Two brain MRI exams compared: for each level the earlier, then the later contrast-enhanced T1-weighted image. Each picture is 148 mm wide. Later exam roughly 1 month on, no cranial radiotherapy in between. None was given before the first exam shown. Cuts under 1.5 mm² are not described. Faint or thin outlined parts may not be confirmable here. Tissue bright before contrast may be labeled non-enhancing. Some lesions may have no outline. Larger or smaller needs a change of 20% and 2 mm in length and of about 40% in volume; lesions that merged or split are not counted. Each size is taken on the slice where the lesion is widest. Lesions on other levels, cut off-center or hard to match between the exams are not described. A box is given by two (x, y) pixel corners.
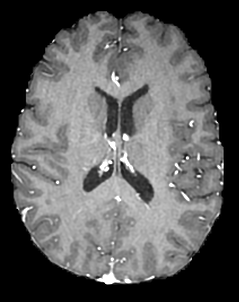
Level 1, earlier: no lesion outlined.
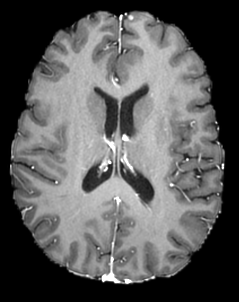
Level 1, later: the lesion in the paramedian frontal region is new, measuring 4 mm, box (128, 15)-(133, 19).
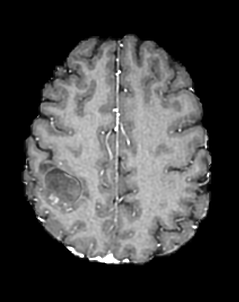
Level 2, earlier: lesion in the right frontoparietal region, 27 mm, box (44, 169)-(81, 208).
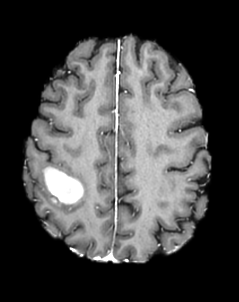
Level 2, later: the lesion in the right frontoparietal region measures 32 mm against 27 mm before (volume 6.4 to 8.4 mL), box (43, 166)-(85, 207).
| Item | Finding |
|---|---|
| Outlined metastases | 1 earlier, 2 later |
| Their volume | 6.4 to 8.4 mL |
| Changes | one new |